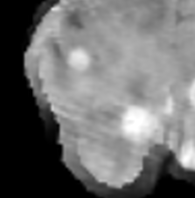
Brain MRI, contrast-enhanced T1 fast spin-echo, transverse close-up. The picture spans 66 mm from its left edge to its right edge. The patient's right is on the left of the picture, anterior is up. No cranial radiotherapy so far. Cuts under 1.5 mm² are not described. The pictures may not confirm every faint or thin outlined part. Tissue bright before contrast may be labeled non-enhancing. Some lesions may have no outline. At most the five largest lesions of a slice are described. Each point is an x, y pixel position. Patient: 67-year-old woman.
{"lesion 1": "poorly enhancing lesion in the right frontoparietal region, 9 × 9 mm; (80, 79)", "lesion 2": "metastasis in the right frontoparietal region, 15 × 13 mm; (143, 122)"}